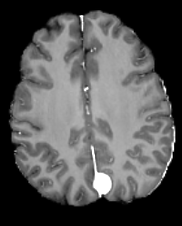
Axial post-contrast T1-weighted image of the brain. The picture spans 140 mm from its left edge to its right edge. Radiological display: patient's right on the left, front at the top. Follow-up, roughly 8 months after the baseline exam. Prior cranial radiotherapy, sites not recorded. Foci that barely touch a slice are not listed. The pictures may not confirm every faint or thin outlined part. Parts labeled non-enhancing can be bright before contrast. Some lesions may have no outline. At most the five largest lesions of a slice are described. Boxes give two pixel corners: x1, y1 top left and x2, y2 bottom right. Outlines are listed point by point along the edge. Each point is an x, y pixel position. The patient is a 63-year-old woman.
{"lesions on this slice": 3, "lesion 1": "thin, surface-based enhancing metastasis over the left cerebral hemisphere, 54 mm from end to end in three parts; parts at outline 154,188 151,193 151,194 149,194 149,192 150,192 and (161, 177) and outline 174,128 176,129 176,141 174,142 173,158 171,159 170,164 168,165 164,176 164,171 166,169 167,162 170,160 170,146 171,145 171,141 173,140 173,130", "lesion 2": "plaque-like enhancing deposit over the left cerebral hemisphere, 7 × 2 mm; outline 161,80 162,81 163,82 164,82 164,86 165,88 162,86 162,83 161,82", "lesion 3": "enhancing metastasis in the left parietal region, 3 mm; box x1=170 y1=105 x2=171 y2=109"}